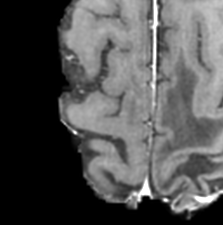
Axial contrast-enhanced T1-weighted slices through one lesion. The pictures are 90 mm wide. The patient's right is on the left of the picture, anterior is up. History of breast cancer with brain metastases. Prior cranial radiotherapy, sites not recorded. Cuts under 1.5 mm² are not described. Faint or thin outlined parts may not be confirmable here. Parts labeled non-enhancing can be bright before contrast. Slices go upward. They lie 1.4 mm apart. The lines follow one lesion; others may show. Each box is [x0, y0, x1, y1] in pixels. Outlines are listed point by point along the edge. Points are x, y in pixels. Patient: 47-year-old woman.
Slice 1: the lesion has no outline here.
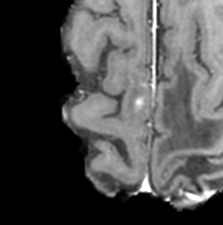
Slice 2: 8 × 5 mm, outline 138,94 147,98 147,104 135,114 132,100.
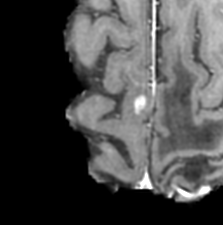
Slice 3: 9 × 6 mm, outline 140,93 147,97 148,103 140,114 135,114 133,102.
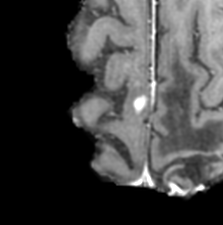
Slice 4: 10 × 6 mm, outline 142,93 146,93 148,96 148,105 140,115 136,115 132,102 136,96.
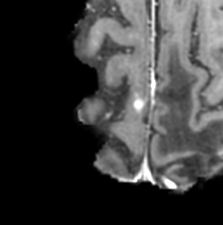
Slice 5: 9 × 6 mm, outline 135,92 146,100 141,114 137,114 132,106.
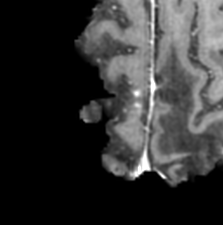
Slice 6: 8 × 4 mm in two parts, parts at box [132, 88, 142, 99] and box [134, 102, 142, 109].
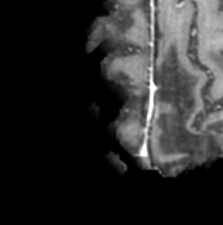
Slice 7: 3 mm, box [134, 90, 141, 95].
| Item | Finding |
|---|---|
| Lesion | enhancing nodule in the right frontal lobe |
| Size | 10 × 6 mm axial, 8 mm high, 0.21 mL |